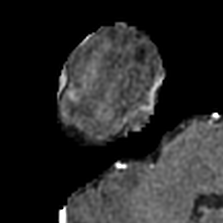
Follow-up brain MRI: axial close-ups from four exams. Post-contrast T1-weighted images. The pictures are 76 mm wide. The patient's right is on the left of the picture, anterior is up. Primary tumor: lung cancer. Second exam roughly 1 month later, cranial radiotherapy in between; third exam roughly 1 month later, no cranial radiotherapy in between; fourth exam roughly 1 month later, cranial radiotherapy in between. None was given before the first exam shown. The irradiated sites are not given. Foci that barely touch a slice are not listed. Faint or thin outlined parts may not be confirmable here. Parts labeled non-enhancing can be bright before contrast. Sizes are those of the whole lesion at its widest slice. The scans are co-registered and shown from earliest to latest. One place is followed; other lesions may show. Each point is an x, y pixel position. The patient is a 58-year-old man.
First exam: no lesion outlined at this place.
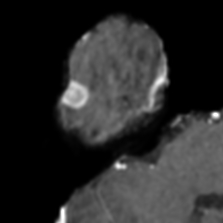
Second exam: 11 × 11 mm, 0.49 mL, (76, 97).
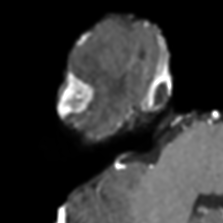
Third exam: 16 × 13 mm, 1.2 mL, (74, 96).
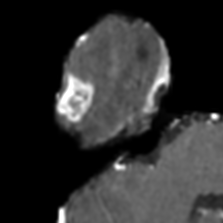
Fourth exam: 16 × 13 mm, 1.3 mL, (78, 96).
- Target: a metastasis in the right temporal lobe.
- On the second exam, it is new, measuring 11 mm.
- On the third exam, it has grown from 11 to 16 mm.
- On the fourth exam, it measures about the same, 16 mm.